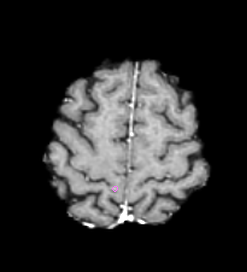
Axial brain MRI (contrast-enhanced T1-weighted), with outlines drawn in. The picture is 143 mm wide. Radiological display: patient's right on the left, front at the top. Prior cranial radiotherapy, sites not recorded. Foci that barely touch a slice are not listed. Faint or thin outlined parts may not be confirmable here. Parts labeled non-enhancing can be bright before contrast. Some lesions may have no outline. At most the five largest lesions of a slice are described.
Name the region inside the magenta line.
In the paramedian frontoparietal region there is a faint lesion, 3 mm.